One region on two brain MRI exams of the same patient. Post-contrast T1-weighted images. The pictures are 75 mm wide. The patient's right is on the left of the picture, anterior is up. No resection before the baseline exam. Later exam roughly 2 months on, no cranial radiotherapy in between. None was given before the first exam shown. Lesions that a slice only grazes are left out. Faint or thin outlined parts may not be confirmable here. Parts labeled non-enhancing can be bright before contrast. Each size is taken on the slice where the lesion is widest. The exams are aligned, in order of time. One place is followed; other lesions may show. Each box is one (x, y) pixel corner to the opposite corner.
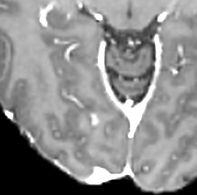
First exam: 6 × 4 mm, 0.05 mL, box (90, 113) to (99, 128).
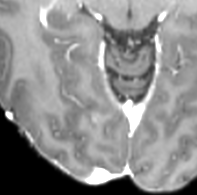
Second exam: 5 × 4 mm, 0.04 mL, faint, box (91, 111) to (99, 123).
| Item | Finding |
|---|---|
| Lesion | metastasis near the tentorium on the right |
| Second exam | measures 5 mm against 6 mm before (volume 0.05 to 0.04 mL) |